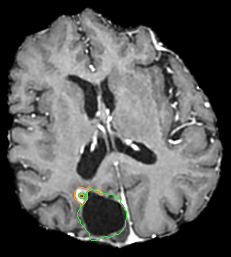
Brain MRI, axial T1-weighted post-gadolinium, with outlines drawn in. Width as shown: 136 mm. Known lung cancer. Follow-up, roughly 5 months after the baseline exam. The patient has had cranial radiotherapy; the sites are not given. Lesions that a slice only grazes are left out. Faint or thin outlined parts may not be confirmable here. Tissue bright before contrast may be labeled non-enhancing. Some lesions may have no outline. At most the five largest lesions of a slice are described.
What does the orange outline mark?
In the right parieto-occipital region there is enhancing tissue at the cavity margin, 16 × 11 mm in two parts.
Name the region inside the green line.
Postoperative cavity in the right parieto-occipital region, 31 × 27 mm.